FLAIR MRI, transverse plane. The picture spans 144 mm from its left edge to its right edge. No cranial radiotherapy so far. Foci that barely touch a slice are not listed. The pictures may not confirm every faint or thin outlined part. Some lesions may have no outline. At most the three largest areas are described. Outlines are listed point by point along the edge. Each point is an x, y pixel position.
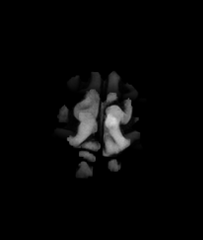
Findings: An area of bright signal 9 × 8 mm across, in keeping with edema, touches no outlined lesion on this slice. Extent of the bright signal: outline 109,114 116,119 115,124 112,126 107,126 105,123.